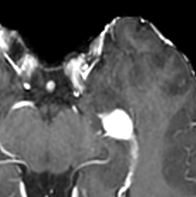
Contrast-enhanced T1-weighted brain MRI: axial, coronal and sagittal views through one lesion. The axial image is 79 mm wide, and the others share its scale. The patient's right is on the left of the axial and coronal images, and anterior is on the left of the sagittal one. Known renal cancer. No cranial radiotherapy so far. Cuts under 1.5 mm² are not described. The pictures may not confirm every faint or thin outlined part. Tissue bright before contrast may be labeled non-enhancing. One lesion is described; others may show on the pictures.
Axial: 17 × 13 mm.
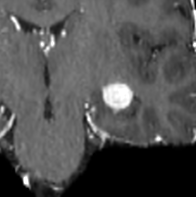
Coronal: 14 × 12 mm.
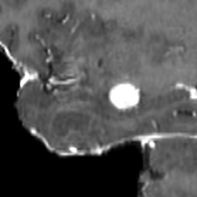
Sagittal: 14 × 13 mm.
The images show a metastatic lesion in the left cerebral hemisphere. It measures 17 × 13 mm in the axial plane and 12 mm in total height, with a volume of 1.1 mL.